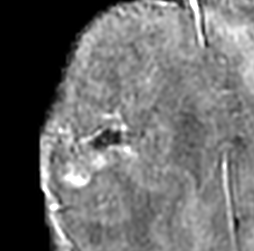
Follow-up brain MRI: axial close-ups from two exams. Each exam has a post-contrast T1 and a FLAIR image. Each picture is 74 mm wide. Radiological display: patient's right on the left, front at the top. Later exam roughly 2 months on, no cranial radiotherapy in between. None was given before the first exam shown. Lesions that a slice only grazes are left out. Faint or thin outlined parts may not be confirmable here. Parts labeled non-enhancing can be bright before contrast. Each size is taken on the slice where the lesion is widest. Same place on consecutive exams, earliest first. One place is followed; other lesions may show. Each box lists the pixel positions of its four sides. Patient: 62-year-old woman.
First exam: 4 mm, 0.02 mL, box left=124, top=148, right=136, bottom=157.
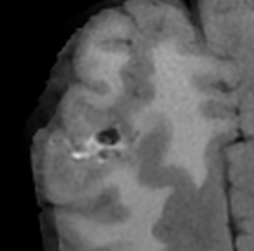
First exam, FLAIR: edema 75 × 48 mm at this level.
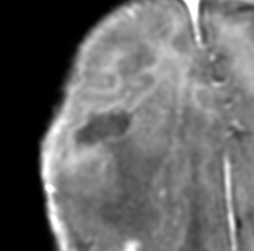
Second exam: no lesion outlined at this place.
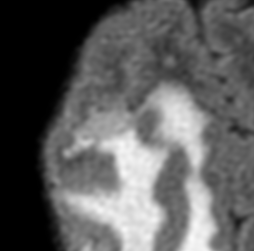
Second exam, FLAIR image.
Findings: Enhancement along the surgical cavity in the right frontal lobe is followed. On the second exam, it is not outlined any more (4 mm before).
Impression: Lesion in the right frontal lobe: no longer outlined.